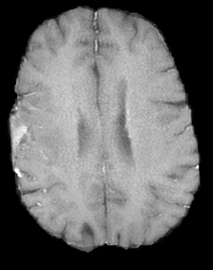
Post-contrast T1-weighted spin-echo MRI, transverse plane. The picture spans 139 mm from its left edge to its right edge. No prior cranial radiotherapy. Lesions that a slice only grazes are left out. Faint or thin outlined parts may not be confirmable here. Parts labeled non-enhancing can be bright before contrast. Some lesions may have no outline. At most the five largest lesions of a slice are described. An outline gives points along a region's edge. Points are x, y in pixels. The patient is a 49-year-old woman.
{"cavity": "in the right frontoparietal region, 28 × 12 mm; outline 21,123 24,124 29,123 29,125 26,129 27,133 21,137 18,143 19,147 17,151 18,156 15,156 13,158 15,161 12,162 13,151 11,147 12,144 11,125 17,126", "lesion 1": "enhancing tissue at the cavity margin in the right frontoparietal region, 8 × 4 mm, faint; outline 26,129 30,134 30,139 29,141 26,140 26,137 24,135 23,134 25,134 27,133 26,132"}